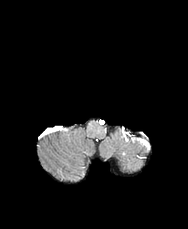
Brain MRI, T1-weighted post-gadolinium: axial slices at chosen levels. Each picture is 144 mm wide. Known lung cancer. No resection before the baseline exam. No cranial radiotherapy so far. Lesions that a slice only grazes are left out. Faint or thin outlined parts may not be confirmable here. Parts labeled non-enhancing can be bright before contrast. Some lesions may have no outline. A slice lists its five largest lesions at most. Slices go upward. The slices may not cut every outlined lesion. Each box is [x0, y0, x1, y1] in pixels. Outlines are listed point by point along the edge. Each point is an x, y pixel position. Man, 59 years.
Slice 1: Enhancing nodule in the left cerebellar hemisphere, 4 mm.
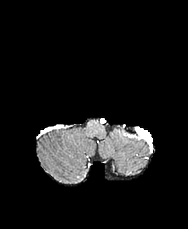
Slice 2: Enhancing metastasis in the right cerebellar hemisphere, 2 mm.
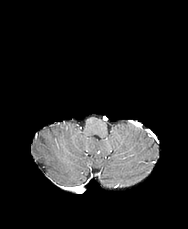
Slice 3: Lesion in the cerebellum near the midline, 5 mm, (90, 163).
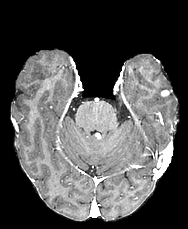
Slice 4: Enhancing metastasis near the midline, 7 × 5 mm; enhancing nodule in the left temporal lobe, 8 × 7 mm.
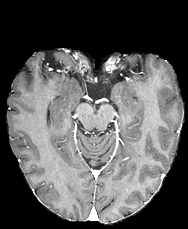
Slice 5: No metastasis is outlined at this level.
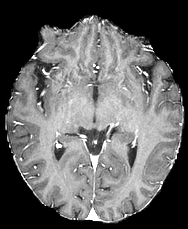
Slice 6: No metastasis recorded here.
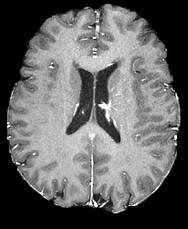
Slice 7: No metastasis recorded here.
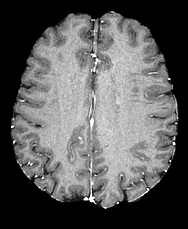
Slice 8: No metastasis recorded here.
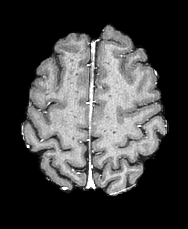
Slice 9: Lesion in the paramedian frontal region, 3 mm, (94, 123).
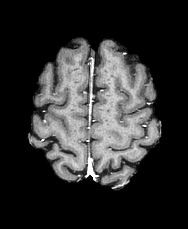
Slice 10: No metastasis is outlined at this level.
Six metastases are outlined on this exam, with a total volume of 0.32 mL. The largest by volume, 8 × 7 mm, is in the left temporal lobe.